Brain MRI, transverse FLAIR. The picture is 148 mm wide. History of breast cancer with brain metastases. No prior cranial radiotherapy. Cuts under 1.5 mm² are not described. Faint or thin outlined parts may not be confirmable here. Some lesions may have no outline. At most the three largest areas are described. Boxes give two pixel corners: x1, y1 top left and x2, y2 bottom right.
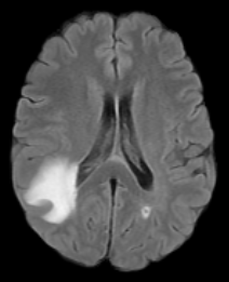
- Edema of 44 × 34 mm is seen at this level, with no outlined lesion in it. Extent of the bright signal: box x1=25 y1=157 x2=79 y2=224.
- Edema of 9 × 8 mm is seen at this level, with no outlined lesion in it. Extent of the bright signal: box x1=140 y1=205 x2=151 y2=219.